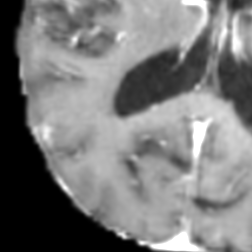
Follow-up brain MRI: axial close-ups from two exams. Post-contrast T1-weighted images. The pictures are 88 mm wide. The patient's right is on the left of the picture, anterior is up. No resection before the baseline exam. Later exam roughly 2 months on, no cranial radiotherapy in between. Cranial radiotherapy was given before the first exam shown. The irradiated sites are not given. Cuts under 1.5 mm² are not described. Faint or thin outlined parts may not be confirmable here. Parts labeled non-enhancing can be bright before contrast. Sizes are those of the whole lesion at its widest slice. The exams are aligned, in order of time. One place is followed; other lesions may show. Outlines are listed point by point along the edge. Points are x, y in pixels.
First exam: 9 × 6 mm, 0.15 mL, outline 41,124 54,127 52,134 54,145 52,147 44,140 44,136 38,132 38,126.
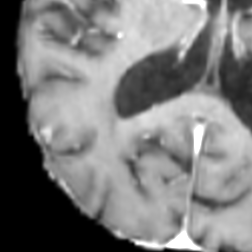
Second exam: 7 × 6 mm, 0.12 mL, outline 48,128 57,132 58,137 46,144 40,131.
- Target: a metastasis in the right temporoparietal region.
- On the second exam, it measures 7 mm against 9 mm before (volume 0.15 to 0.12 mL).